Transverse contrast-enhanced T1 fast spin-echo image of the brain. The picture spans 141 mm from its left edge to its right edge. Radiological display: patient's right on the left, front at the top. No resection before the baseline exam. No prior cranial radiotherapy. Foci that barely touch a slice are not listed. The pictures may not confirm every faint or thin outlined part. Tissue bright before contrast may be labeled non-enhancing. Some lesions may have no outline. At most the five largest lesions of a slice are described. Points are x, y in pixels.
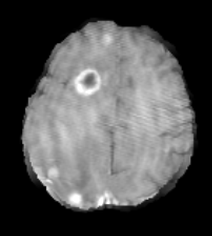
In the right frontal lobe there is an enhancing lesion, 17 × 16 mm. Its center does not enhance. Position: (88, 81). A faint lesion, 10 × 8 mm, lies in the right parieto-occipital region. Location in the picture: (96, 197). In the right frontal lobe there is an enhancing lesion, 8 × 8 mm. Position: (107, 39). A poorly enhancing lesion in the left parietal lobe measures 11 × 8 mm. In the picture: (156, 167).